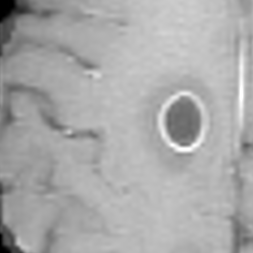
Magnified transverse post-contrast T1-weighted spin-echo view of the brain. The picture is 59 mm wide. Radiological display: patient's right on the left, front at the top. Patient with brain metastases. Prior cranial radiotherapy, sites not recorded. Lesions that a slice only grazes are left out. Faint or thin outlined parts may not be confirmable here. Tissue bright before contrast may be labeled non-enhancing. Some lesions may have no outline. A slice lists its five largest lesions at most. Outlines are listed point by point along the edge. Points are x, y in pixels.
- There is a lesion in the right frontoparietal region, measuring 14 × 11 mm. Location in the picture: outline (175, 91) (189, 92) (202, 109) (202, 136) (186, 154) (165, 146) (157, 132) (157, 107).